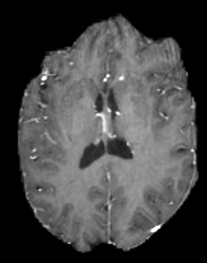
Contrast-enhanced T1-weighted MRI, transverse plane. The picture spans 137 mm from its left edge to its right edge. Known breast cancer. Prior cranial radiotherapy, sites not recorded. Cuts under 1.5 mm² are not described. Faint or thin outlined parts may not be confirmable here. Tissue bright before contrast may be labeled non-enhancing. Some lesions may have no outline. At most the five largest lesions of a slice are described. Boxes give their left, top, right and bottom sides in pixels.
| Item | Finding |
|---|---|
| Lesion 1 | enhancing lesion in the left cerebral hemisphere, 6 × 5 mm; box left=118, top=75, right=125, bottom=82 |